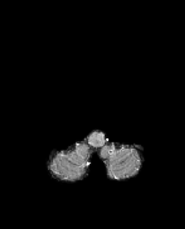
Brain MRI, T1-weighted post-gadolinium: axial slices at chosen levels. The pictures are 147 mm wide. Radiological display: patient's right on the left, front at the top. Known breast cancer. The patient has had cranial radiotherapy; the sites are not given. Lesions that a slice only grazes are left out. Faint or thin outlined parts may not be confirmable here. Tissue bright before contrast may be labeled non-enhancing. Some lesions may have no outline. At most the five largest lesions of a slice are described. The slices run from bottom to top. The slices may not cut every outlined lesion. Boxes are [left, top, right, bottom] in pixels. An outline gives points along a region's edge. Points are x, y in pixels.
Slice 1: Enhancing lesion in the left medial cerebellum, 5 × 4 mm.
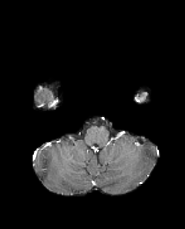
Slice 2: Lesion in the left posterior fossa, 3 mm, (105, 147); enhancing nodule in the left cerebellar hemisphere, 4 mm.
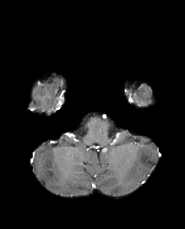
Slice 3: Enhancing lesion in the left posterior fossa, 5 mm.
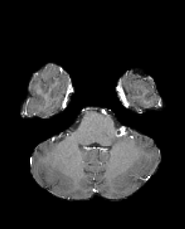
Slice 4: Enhancing lesion in the left cerebellar hemisphere, 10 × 8 mm.
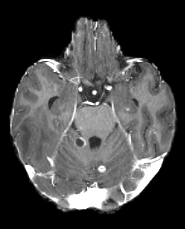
Slice 5: Ring-enhancing lesion in the right posterior fossa, 10 × 10 mm; enhancing metastasis in the left medial cerebellum, 8 × 7 mm; enhancing metastasis in the left temporal lobe, 4 mm.
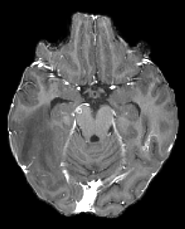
Slice 6: Enhancing lesion on the right, 6 × 6 mm.
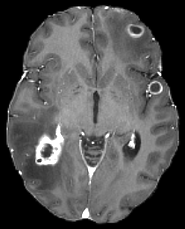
Slice 7: Enhancing metastasis in the right cerebral hemisphere, 28 × 26 mm; ring-enhancing lesion in the left frontal lobe, 15 × 12 mm; metastasis in the left frontotemporal region, 12 × 12 mm.
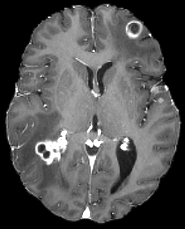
Slice 8: Enhancing mass in the right cerebral hemisphere, 24 × 20 mm; ring-enhancing metastasis in the left frontal lobe, 17 × 15 mm; metastatic lesion in the left frontotemporal region, 7 × 7 mm; enhancing lesion in the left frontotemporal region, 5 × 4 mm.
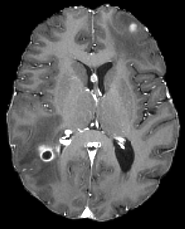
Slice 9: Enhancing lesion in the right cerebral hemisphere, 20 × 16 mm; enhancing metastasis near the midline, 8 × 6 mm; enhancing metastasis in the left frontal lobe, 9 × 8 mm.
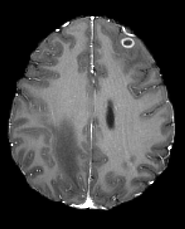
Slice 10: Metastatic lesion in the left frontal lobe, 12 × 10 mm.
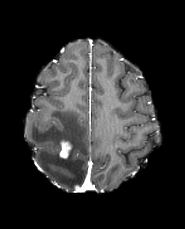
Slice 11: Enhancing metastasis in the right frontoparietal region, 15 × 12 mm; metastasis in the right parieto-occipital region, 5 mm.
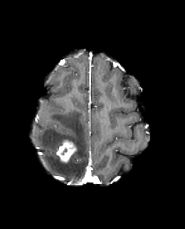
Slice 12: Metastasis in the right frontoparietal region, 18 × 15 mm.
Findings: Outlined metastases on these slices: 16. The largest by volume, 28 × 26 mm, is in the right cerebral hemisphere.
Impression: Multiple brain metastases.